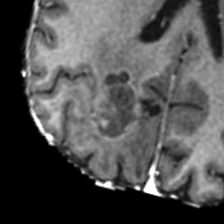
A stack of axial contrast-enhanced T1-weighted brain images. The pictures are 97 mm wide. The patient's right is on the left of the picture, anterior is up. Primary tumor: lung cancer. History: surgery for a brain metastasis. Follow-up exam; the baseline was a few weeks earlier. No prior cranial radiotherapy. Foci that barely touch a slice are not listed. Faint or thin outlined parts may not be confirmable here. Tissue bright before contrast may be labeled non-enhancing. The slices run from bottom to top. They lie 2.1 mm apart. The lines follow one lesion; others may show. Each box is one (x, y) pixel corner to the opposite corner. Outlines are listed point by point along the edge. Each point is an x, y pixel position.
Slice 1: the lesion has no outline here.
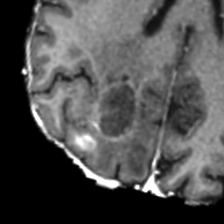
Slice 2: 11 × 8 mm, box (72, 132) to (97, 147).
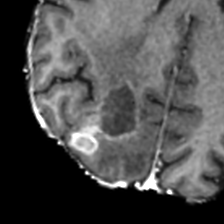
Slice 3: 25 × 12 mm in two parts, parts at box (68, 124) to (100, 152) and box (121, 136) to (125, 139).
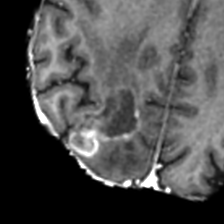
Slice 4: 26 × 20 mm in three parts, parts at box (69, 129) to (108, 157) and box (84, 111) to (90, 116) and box (116, 134) to (129, 141).
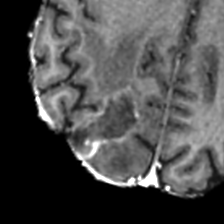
Slice 5: 32 × 20 mm in four parts, largest parts at box (84, 110) to (105, 118) and box (84, 137) to (108, 159) and box (116, 137) to (125, 142).
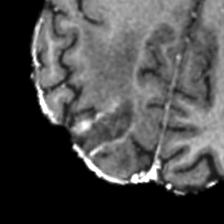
Slice 6: 27 × 23 mm in four parts, largest parts at outline 100,111 105,112 105,116 95,123 90,131 77,133 72,130 73,126 77,126 82,120 92,120 and box (89, 145) to (105, 157) and box (108, 100) to (120, 112).
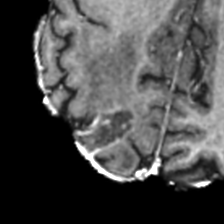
Slice 7: 25 × 21 mm in five parts, largest parts at box (74, 129) to (92, 136) and outline 114,138 118,138 120,140 124,138 124,141 123,143 115,145 107,152 101,152 96,155 90,154 97,146 106,145 and box (91, 116) to (100, 130).
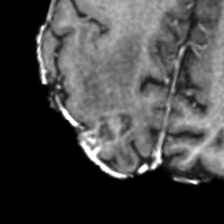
Slice 8: 20 × 17 mm in three parts, parts at box (82, 126) to (102, 154) and box (108, 119) to (123, 140) and box (112, 111) to (117, 117).
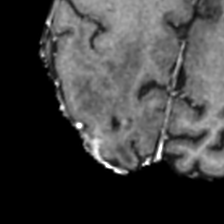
Slice 9: 20 × 9 mm in two parts, parts at outline 100,129 100,134 97,136 97,137 102,141 102,145 100,148 100,152 96,154 94,152 93,146 86,143 86,141 88,139 94,139 95,133 and box (121, 119) to (126, 124).
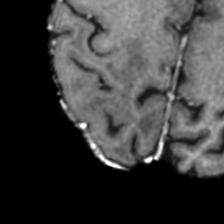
Slice 10: the lesion has no outline here.
Findings: There is enhancement along the surgical cavity in the right parietal lobe. It extends over 32 mm in the axial plane and 18 mm in height; volume 1.4 mL.